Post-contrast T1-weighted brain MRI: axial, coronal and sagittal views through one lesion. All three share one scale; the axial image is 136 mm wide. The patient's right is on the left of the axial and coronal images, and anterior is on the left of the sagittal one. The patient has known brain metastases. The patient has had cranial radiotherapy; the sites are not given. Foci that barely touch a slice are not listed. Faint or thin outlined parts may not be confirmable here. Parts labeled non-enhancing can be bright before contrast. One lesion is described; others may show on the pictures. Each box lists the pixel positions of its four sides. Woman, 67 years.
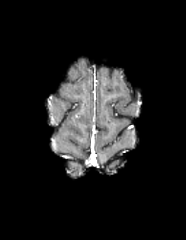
Axial: 5 mm, box left=75, top=113, right=80, bottom=118.
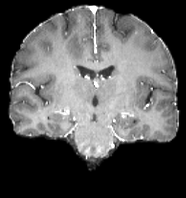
Coronal: 5 × 4 mm, faint, box left=75, top=16, right=80, bottom=22.
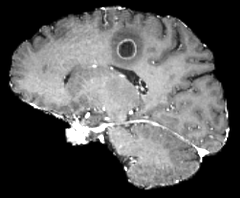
Sagittal: 7 × 4 mm in two parts, parts at box left=113, top=16, right=118, bottom=19 and box left=113, top=21, right=118, bottom=25.
The images show an enhancing lesion in the right frontal lobe. It measures 5 mm in the axial plane and 6 mm in total height, with a volume of 0.04 mL.